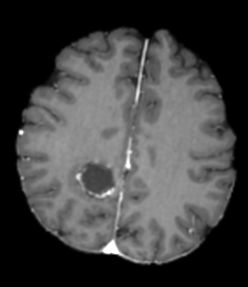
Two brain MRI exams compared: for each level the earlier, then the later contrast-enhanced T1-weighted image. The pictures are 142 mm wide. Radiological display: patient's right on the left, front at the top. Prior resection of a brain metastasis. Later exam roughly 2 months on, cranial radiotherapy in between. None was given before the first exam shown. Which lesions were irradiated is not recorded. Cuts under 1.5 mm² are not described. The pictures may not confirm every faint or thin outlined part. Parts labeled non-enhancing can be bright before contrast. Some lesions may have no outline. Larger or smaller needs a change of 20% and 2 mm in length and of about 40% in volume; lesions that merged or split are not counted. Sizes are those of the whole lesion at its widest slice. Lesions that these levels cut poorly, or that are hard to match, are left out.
Level 1, earlier: enhancing tissue at the cavity margin in the right cerebral hemisphere, 24 mm.
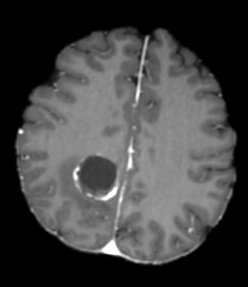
Level 1, later: the enhancement along the surgical cavity in the right cerebral hemisphere has a volume of 6.4 mL, previously 3.1 mL.
Findings: Outlined metastases on the whole exam apart from tissue at the site of surgery: none earlier, none now. Their volume is 0 mL, previously 0 mL.